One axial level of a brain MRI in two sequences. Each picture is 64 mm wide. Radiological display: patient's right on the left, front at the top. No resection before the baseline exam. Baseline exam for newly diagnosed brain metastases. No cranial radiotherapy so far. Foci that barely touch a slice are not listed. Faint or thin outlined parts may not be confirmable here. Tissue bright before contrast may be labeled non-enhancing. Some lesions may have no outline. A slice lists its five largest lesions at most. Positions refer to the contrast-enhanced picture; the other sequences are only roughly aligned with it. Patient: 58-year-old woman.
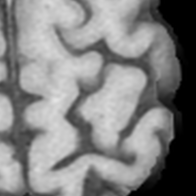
Unenhanced T1-weighted image.
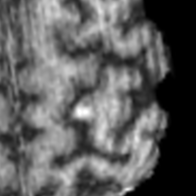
Post-contrast T1-weighted image.
{"lesion 1": "enhancing metastasis in the left frontoparietal region, 8 × 5 mm"}